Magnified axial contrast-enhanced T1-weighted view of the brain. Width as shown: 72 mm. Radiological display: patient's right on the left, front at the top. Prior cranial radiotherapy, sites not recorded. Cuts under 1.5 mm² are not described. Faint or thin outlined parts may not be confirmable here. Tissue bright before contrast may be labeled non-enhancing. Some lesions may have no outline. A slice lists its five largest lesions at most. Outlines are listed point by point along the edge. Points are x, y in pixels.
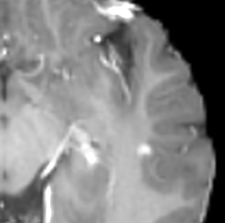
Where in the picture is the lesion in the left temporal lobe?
Outline (139, 142) (150, 144) (153, 154) (149, 158) (136, 154).
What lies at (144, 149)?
An enhancing lesion, 6 × 5 mm, lies in the left temporal lobe.